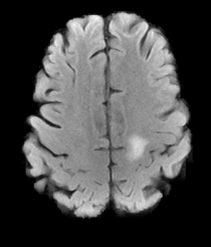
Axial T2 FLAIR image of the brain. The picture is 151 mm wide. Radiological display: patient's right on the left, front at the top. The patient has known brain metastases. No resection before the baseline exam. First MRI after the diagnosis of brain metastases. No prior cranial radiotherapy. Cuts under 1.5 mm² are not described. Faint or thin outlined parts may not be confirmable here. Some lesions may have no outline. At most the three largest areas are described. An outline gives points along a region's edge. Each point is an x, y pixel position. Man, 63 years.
An area of bright signal 19 × 16 mm across, in keeping with edema, touches no outlined lesion on this slice. Extent of the bright signal: outline (134, 135) (146, 139) (148, 142) (142, 157) (138, 160) (131, 161) (127, 155) (129, 150) (129, 139).